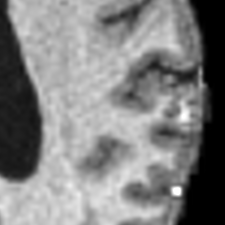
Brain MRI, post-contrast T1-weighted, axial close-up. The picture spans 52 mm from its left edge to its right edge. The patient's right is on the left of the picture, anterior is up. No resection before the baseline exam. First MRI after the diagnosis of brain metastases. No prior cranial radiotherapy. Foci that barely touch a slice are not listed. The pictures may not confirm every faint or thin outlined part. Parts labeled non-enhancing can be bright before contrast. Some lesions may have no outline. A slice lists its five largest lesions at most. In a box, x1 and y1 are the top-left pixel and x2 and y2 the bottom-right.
Findings: In the left parietal lobe there is an enhancing lesion, 5 × 4 mm. Position: box x1=178 y1=101 x2=190 y2=123.
Impression: Enhancing nodule in the left parietal lobe.